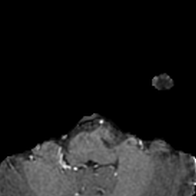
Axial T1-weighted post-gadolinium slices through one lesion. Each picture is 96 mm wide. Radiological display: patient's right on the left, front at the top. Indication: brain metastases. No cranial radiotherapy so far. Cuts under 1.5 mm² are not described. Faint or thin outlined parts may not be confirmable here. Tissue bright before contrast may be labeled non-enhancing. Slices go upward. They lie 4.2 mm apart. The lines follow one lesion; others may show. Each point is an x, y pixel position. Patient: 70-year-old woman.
Slice 1: the lesion has no outline here.
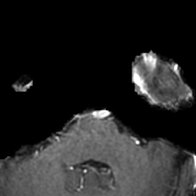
Slice 2: 13 mm long and up to 4 mm thick, (139, 80).
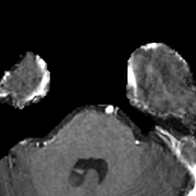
Slice 3: 12 × 6 mm, (131, 82).
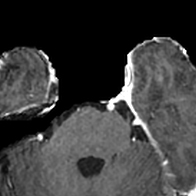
Slice 4: 25 mm long and up to 6 mm thick, (126, 92).
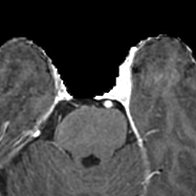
Slice 5: 32 mm long and up to 9 mm thick, (122, 92).
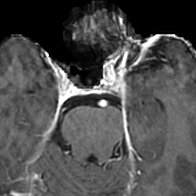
Slice 6: 19 mm long and up to 7 mm thick, (118, 87).
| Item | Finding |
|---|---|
| Lesion | thin, surface-based enhancing metastasis over the left frontotemporal region |
| Size | 32 mm in the axial plane and 21 mm in height, 1.7 mL |